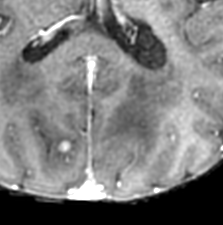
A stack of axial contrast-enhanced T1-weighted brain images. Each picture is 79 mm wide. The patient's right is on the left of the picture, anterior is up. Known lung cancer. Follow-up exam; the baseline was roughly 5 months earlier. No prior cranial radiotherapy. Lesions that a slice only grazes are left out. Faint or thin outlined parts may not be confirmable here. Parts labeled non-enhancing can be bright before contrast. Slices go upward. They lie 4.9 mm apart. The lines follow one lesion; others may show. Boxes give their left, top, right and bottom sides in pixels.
Slice 1: the lesion has no outline here.
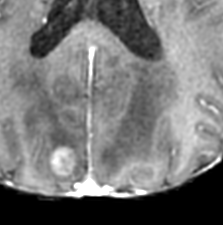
Slice 2: 11 × 10 mm, box left=51, top=147, right=75, bottom=177.
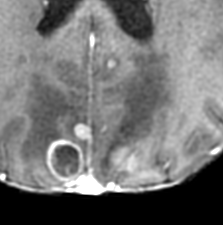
Slice 3: 24 × 16 mm, with a non-enhancing core, box left=45, top=122, right=88, bottom=187.
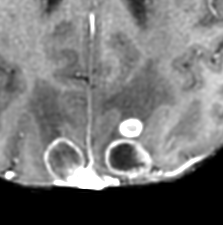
Slice 4: 19 × 15 mm, with a non-enhancing core, box left=43, top=135, right=86, bottom=185.
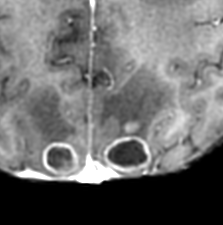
Slice 5: 15 × 14 mm, with a non-enhancing core, box left=43, top=143, right=80, bottom=181.
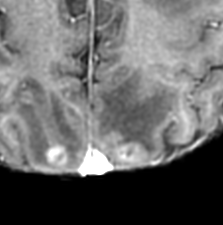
Slice 6: 7 × 6 mm, box left=47, top=147, right=67, bottom=165.
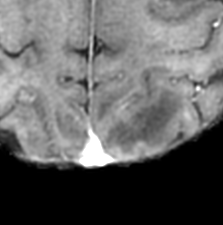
Slice 7: the lesion has no outline here.
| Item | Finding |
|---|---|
| Lesion | ring-enhancing metastasis in the right parieto-occipital region |
| Size | 24 × 16 mm axial, 23 mm high, 3.4 mL |
| Non-enhancing core | 33% |